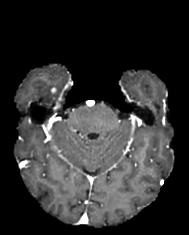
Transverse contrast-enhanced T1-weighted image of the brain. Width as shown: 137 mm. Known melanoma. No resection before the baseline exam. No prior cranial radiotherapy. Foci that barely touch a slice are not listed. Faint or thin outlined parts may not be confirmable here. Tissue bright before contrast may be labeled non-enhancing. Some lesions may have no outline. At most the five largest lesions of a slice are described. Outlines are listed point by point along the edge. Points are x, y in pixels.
- An enhancing metastasis in the right temporal lobe measures 7 × 6 mm. Location in the picture: outline 52,85 58,88 55,96 49,93.